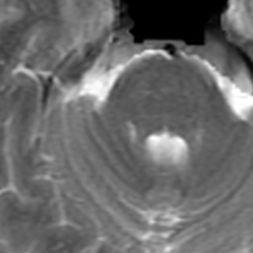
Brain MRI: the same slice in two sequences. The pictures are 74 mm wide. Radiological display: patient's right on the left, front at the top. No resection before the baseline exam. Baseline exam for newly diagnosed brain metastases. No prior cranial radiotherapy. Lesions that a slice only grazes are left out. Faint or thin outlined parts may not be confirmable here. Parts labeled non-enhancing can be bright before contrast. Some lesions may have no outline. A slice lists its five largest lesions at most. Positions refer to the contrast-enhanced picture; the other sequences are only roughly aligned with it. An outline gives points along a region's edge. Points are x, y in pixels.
T2-weighted image.
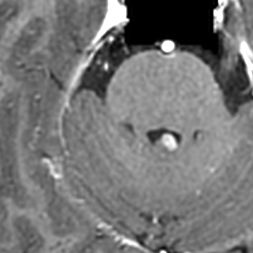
T1-weighted post-gadolinium image.
- A metastasis near the midline measures 7 × 5 mm. Position: outline 163,131 177,139 180,146 177,151 169,151 161,146 160,137.